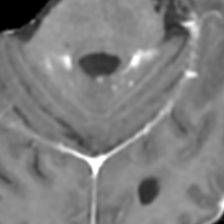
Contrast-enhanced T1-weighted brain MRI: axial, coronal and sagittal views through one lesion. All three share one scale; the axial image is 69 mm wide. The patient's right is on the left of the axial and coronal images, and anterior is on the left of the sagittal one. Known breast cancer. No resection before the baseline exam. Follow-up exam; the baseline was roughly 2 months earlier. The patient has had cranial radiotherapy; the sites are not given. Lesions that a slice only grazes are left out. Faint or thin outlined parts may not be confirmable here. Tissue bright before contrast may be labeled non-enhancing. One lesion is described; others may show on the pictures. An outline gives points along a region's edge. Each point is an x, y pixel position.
Axial: 9 × 7 mm, outline 51,53 69,54 72,57 72,68 69,70 56,65 53,69 47,69 44,58.
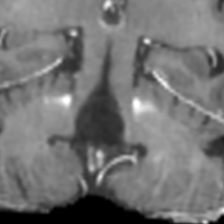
Coronal: 9 × 5 mm, outline 64,94 72,96 72,104 68,109 61,106 46,106 44,103 45,97 51,99.
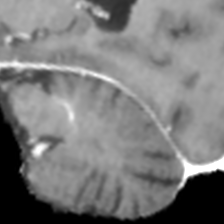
Sagittal: 10 × 4 mm, outline 54,99 67,101 73,107 76,113 76,121 74,123 71,124 69,122 65,108 63,106 55,106 53,103.
{"lesion": "metastasis in the right cerebellar hemisphere", "size": "9 × 7 mm axial, 12 mm high, 0.13 mL"}